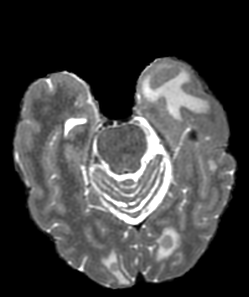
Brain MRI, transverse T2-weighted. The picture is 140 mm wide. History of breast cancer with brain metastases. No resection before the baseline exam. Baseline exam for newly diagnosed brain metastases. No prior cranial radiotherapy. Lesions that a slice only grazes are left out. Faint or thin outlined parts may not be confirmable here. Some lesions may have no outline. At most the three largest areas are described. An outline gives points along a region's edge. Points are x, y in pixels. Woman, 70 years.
- An area of bright signal 42 × 31 mm across, in keeping with edema, touches no outlined lesion on this slice. Extent of the bright signal: outline 163,64 178,64 189,71 192,82 185,89 207,99 210,103 208,115 193,115 184,109 184,120 178,123 170,118 161,103 151,104 145,100 141,95 142,84.
- Bright signal of 22 × 14 mm, in keeping with edema, lies around an 8 × 8 mm lesion near the tentorium on the left. Extent of the bright signal: outline 166,226 177,229 181,236 181,247 170,259 158,262 155,258 156,240, except outline 166,235 170,236 173,240 172,247 169,249 164,249 160,246 161,239.
- Edema of 23 × 11 mm surrounds a 7 × 7 mm lesion in the right occipital lobe. Extent of the bright signal: outline 113,248 118,253 119,263 116,261 114,261 109,266 110,268 114,272 116,272 121,269 124,274 129,278 129,285 118,284 102,265 102,256 106,257 108,255 108,251.